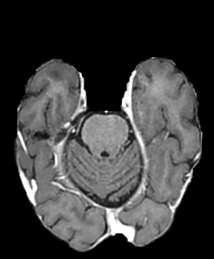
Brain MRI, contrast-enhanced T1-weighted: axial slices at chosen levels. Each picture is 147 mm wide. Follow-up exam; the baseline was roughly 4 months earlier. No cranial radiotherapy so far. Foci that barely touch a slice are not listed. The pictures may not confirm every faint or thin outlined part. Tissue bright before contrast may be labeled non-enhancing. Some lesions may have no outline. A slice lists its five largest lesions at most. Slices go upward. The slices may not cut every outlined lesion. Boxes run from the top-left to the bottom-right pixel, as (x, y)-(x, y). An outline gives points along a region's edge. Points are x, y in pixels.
Slice 1: Enhancing metastasis in the left temporal lobe, 3 mm, box (153, 139)-(155, 143).
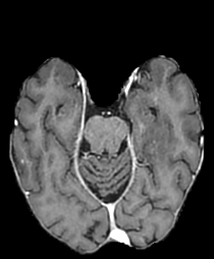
Slice 2: Enhancing nodule in the right temporal lobe, 4 mm, box (20, 160)-(25, 163); lesion in the left temporal lobe, 6 × 3 mm, box (153, 140)-(158, 147).
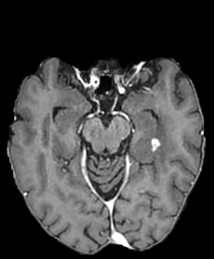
Slice 3: Poorly enhancing lesion in the left temporo-occipital region, 2 mm, box (141, 190)-(143, 192); enhancing metastasis in the left temporal lobe, 10 × 7 mm, box (151, 138)-(161, 153).
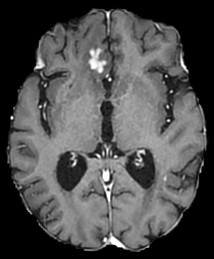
Slice 4: Metastasis in the right cerebral hemisphere, 18 × 13 mm, box (89, 48)-(107, 73); enhancing nodule in the left temporoparietal region, 4 mm, box (163, 175)-(167, 181).
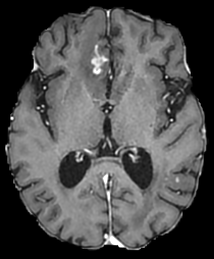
Slice 5: Enhancing lesion in the right cerebral hemisphere, 21 × 12 mm, box (91, 45)-(109, 75); enhancing nodule in the left temporoparietal region, 5 mm, box (175, 176)-(180, 183).
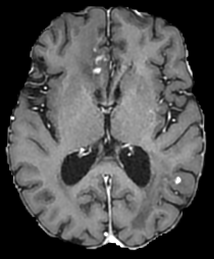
Slice 6: Enhancing mass in the right cerebral hemisphere, 18 × 12 mm in two parts, parts at box (92, 54)-(107, 73) and box (94, 47)-(97, 52); enhancing lesion in the left deep gray matter, 2 mm, box (150, 109)-(152, 112); faint lesion in the left temporoparietal region, 2 mm, box (163, 178)-(166, 181); enhancing nodule in the left temporoparietal region, 7 × 5 mm, box (174, 176)-(182, 185).
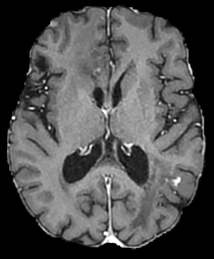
Slice 7: Enhancing lesion in the right frontal lobe, 6 × 5 mm, box (50, 20)-(58, 27); enhancing lesion in the right cerebral hemisphere, 11 × 5 mm in two parts, parts at box (94, 68)-(101, 72) and box (97, 56)-(101, 59); metastasis in the left temporoparietal region, 11 × 8 mm in two parts, parts at box (165, 178)-(168, 181) and box (172, 176)-(181, 187).
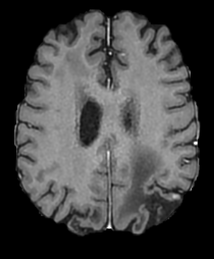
Slice 8: Enhancing nodule in the left frontal lobe, 2 mm, box (122, 53)-(124, 56); metastasis in the left parietal lobe, 4 mm, box (173, 194)-(177, 199).
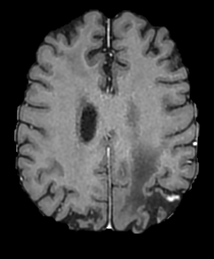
Slice 9: Metastatic lesion in the left parietal lobe, 10 × 4 mm, box (166, 195)-(180, 201).
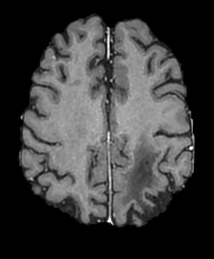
Slice 10: Enhancing metastasis in the right frontal lobe, 3 mm, box (52, 56)-(56, 59).
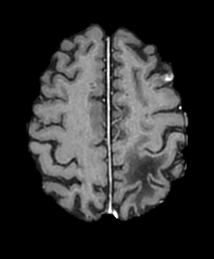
Slice 11: Enhancing lesion in the left frontal lobe, 8 × 6 mm, box (164, 73)-(173, 82).
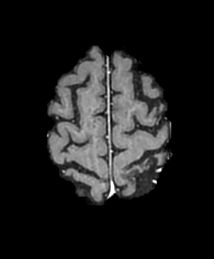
Slice 12: No lesion marked on this slice.
{"metastases": "14, total 1.9 mL", "largest by volume": "21 × 12 mm in the right cerebral hemisphere"}